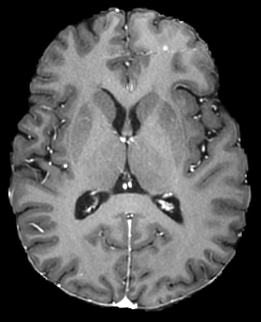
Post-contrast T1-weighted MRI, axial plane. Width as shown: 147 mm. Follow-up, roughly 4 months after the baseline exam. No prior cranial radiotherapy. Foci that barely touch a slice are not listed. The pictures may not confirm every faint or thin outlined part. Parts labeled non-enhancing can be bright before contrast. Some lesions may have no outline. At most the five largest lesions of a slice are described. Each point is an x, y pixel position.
- This slice shows three metastases.
- In the right parieto-occipital region there is a faint lesion, 3 mm. Position: (82, 273).
- An enhancing nodule near the midline measures 4 mm. Location in the picture: (135, 203).
- There is a lesion in the left frontal lobe, measuring 5 × 4 mm. It has a part labeled non-enhancing. In the picture: (164, 48).